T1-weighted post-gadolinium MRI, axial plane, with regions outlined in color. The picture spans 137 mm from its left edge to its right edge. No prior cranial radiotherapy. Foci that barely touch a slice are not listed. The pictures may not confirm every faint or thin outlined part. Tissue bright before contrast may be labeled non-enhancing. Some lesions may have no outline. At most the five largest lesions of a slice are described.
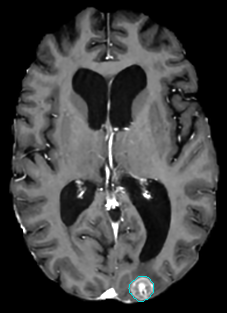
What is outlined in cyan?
In the left occipital lobe there is an enhancing lesion, 15 × 15 mm.